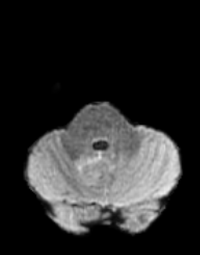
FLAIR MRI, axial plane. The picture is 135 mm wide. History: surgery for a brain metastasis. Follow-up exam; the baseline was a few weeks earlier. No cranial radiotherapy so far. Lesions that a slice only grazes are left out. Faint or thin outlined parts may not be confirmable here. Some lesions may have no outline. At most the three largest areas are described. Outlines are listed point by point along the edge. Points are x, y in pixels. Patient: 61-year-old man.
{"edema 1": "31 × 18 mm in the right cerebellar hemisphere; outline 100,151 101,153 104,154 114,153 116,155 116,160 118,162 120,162 120,165 117,167 111,175 106,175 102,172 97,164 85,164 80,169 79,172 80,180 77,179 76,169 74,167 76,164 76,161 79,159 81,155 84,154 90,155 92,153 97,153"}